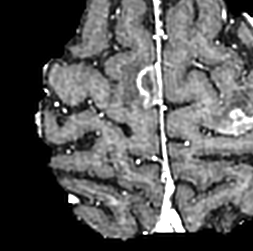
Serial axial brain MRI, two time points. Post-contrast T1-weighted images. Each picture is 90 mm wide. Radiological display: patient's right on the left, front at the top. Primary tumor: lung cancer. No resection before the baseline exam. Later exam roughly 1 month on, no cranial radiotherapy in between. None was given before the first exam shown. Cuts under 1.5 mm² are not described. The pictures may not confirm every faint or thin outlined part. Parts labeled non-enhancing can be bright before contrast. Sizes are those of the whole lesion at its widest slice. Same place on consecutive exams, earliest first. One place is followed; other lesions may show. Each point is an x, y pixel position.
First exam: 16 × 9 mm, 1.1 mL, (147, 80).
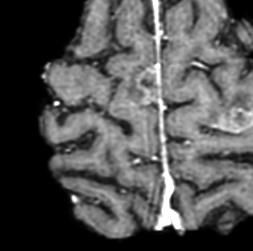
Second exam: 13 × 8 mm, 0.77 mL, (146, 81).
- A lesion in the right frontoparietal region is followed.
- On the second exam, it measures 13 mm against 16 mm before (volume 1.1 to 0.77 mL).